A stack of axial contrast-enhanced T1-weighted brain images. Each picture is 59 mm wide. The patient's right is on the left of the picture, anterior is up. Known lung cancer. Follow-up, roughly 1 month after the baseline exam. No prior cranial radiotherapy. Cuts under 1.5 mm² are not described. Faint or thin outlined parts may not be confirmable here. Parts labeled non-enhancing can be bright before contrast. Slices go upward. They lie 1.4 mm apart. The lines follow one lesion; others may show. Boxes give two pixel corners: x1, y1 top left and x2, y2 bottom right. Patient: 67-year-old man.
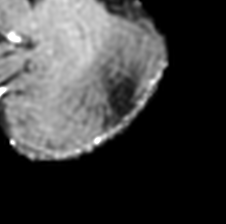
Slice 1: the lesion has no outline here.
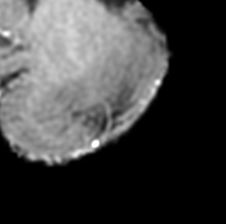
Slice 2: 2 mm, faint, box x1=88 y1=91 x2=93 y2=100.
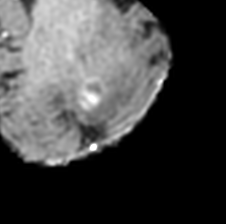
Slice 3: 10 × 7 mm, box x1=77 y1=77 x2=107 y2=112.
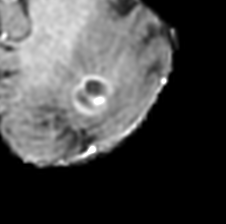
Slice 4: 12 × 10 mm, with a non-enhancing core, box x1=74 y1=74 x2=112 y2=115.
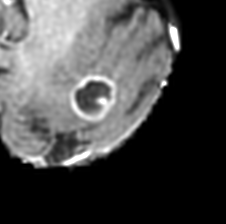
Slice 5: 14 × 12 mm, with a non-enhancing core, box x1=69 y1=74 x2=118 y2=123.
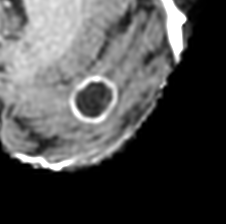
Slice 6: 15 × 12 mm, with a non-enhancing core, box x1=67 y1=74 x2=118 y2=126.
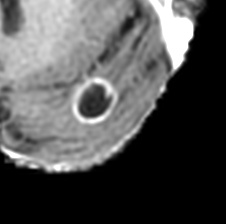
Slice 7: 14 × 12 mm, with a non-enhancing core, box x1=70 y1=74 x2=118 y2=126.
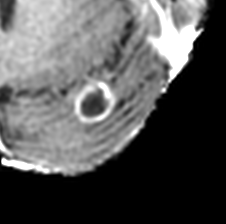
Slice 8: 12 × 11 mm, with a non-enhancing core, box x1=74 y1=80 x2=117 y2=126.
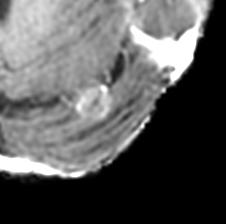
Slice 9: 11 × 10 mm, with a non-enhancing core, box x1=74 y1=85 x2=112 y2=123.
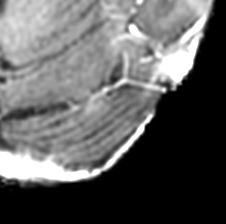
Slice 10: the lesion has no outline here.
{"lesion": "ring-enhancing metastasis in the left cerebellar hemisphere", "size": "15 × 12 mm axial, 11 mm high, 1.0 mL", "non-enhancing core": "33%"}